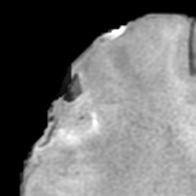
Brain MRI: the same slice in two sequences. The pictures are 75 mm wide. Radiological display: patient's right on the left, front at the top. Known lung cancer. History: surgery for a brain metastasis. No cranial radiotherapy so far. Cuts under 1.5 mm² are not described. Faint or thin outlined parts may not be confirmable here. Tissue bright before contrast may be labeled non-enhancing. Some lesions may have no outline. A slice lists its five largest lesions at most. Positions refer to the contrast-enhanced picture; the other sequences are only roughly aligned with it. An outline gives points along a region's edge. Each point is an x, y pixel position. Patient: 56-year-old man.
Unenhanced T1-weighted image.
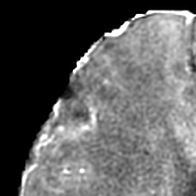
Contrast-enhanced T1-weighted image.
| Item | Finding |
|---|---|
| Cavity | in the right fronto-insular region, 29 × 22 mm; outline 76,75 84,75 86,84 90,79 103,85 111,82 121,92 121,104 106,105 101,99 100,89 93,92 88,97 88,110 101,116 100,129 88,132 92,124 82,123 75,129 78,142 70,143 59,135 60,130 66,133 72,129 70,127 61,125 68,95 75,86 |
| Lesion 1 | enhancement along the surgical cavity in the right frontal lobe, 17 × 8 mm in three parts; parts at outline 60,126 72,127 72,130 70,130 65,133 63,131 59,130 and outline 81,123 86,123 90,127 87,132 75,137 75,127 and outline 91,106 97,108 98,112 97,114 91,114 88,112 88,108 |